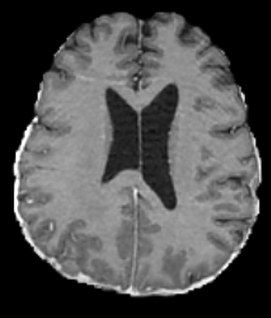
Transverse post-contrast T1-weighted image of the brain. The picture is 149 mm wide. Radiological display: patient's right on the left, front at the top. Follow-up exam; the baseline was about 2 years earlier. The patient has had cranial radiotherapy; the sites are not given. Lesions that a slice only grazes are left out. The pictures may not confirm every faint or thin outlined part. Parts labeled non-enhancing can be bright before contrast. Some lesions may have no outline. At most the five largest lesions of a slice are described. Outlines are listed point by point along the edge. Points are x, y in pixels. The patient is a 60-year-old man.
A sheet-like enhancing lesion, 142 mm from end to end in six parts, lies on both sides of the midline. Position: largest parts at outline 37,114 38,124 31,130 19,159 18,211 24,220 29,221 30,235 43,254 59,260 75,260 77,268 64,270 70,273 88,273 97,283 114,285 119,292 97,289 93,285 77,283 61,276 35,253 23,235 14,213 14,161 26,128 and outline 219,271 223,271 211,283 204,285 199,289 189,290 186,294 175,294 174,296 145,296 146,292 153,288 161,288 164,290 177,290 182,288 183,286 189,286 201,279 206,279 208,274 211,272 and outline 252,133 256,139 255,144 258,146 259,156 261,159 261,182 259,187 256,189 256,194 259,199 259,214 256,217 254,225 250,227 250,218 255,215 255,201 251,198 250,183 254,178 255,171 258,169 258,160 255,158 254,146 251,143.